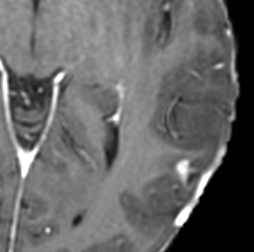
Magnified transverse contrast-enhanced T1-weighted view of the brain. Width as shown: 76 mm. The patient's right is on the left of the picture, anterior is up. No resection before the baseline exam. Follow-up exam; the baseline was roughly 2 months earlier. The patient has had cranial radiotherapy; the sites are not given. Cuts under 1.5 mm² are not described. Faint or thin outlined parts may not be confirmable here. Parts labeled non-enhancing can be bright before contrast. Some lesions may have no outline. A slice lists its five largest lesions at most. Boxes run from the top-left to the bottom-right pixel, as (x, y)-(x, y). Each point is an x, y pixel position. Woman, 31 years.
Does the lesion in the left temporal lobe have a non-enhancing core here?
Yes, a non-enhancing core is outlined in it.
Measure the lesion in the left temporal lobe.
About 10 × 8 mm.